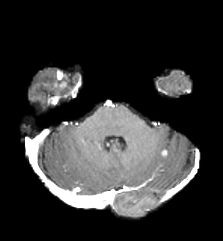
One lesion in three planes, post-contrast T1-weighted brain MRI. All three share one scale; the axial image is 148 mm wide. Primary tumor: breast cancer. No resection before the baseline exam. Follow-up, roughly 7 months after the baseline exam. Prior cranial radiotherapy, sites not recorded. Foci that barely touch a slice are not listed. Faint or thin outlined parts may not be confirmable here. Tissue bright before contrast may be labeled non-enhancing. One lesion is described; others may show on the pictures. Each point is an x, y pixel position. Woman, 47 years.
Axial: 6 × 5 mm, (163, 153).
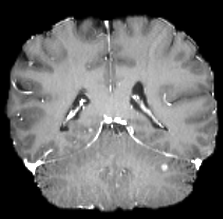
Coronal: 6 × 6 mm, (164, 166).
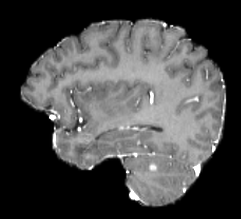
Sagittal: 7 × 6 mm, (152, 166).
{"lesion": "metastasis in the left cerebellar hemisphere", "size": "6 × 5 mm axial, 6 mm high, 0.09 mL"}